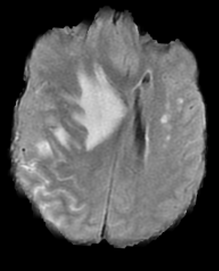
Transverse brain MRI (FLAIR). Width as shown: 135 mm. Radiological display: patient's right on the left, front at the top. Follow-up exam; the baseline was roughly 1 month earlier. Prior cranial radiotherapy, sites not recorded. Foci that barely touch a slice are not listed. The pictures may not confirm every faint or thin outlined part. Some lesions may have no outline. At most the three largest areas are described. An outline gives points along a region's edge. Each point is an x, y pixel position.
Findings: Edema of 51 × 37 mm is seen at this level, with no outlined lesion in it. Extent of the bright signal: outline 98,67 103,69 111,86 123,101 125,113 108,138 92,149 86,149 86,131 72,119 72,113 80,111 81,109 66,97 76,97 81,94 77,78 79,72 93,77. Bright signal of 17 × 9 mm, edema or treatment change, borders a 121 × 35 mm lesion over the right cerebral hemisphere. Extent of the bright signal: outline 60,123 65,130 71,135 72,143 70,144 69,148 63,147 49,129 55,128. A further patch of bright signal, 13 × 10 mm, borders the same lesion. Extent of the bright signal: outline 41,138 50,142 52,149 51,156 41,156 36,151 34,147 35,142.
Impression: Perilesional edema.